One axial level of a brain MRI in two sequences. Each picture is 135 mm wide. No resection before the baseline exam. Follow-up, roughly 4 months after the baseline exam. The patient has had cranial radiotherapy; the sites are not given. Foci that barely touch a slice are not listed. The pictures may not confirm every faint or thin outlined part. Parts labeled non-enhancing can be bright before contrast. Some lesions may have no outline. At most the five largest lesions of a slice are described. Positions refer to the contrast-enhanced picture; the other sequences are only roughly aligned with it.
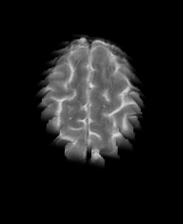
T2-weighted image.
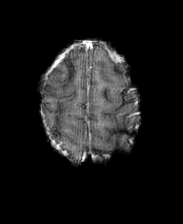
T1-weighted post-gadolinium image.
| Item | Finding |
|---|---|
| Lesions on this slice | 3 |
| Lesion 1 | thin, surface-based enhancing metastasis over the right frontoparietal region, 37 mm from end to end in three parts |
| Lesion 2 | sheet-like enhancing lesion over the right frontal region, 31 × 5 mm |
| Lesion 3 | thin, surface-based enhancing metastasis over the left frontal region, 22 × 8 mm |